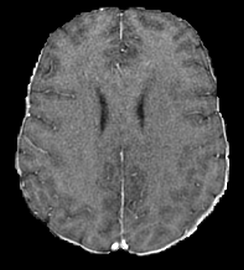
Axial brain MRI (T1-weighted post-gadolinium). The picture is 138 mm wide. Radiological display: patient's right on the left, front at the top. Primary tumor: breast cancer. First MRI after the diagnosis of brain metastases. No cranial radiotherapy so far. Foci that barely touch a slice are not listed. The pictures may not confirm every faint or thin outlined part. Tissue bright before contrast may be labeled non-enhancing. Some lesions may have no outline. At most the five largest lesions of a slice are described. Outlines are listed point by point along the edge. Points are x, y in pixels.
- Three lesions are outlined on this slice.
- A sheet-like enhancing lesion over the right frontotemporal region measures 76 mm from end to end in two parts. In the picture: parts at outline (22, 123) (25, 124) (24, 127) (25, 130) (22, 133) (22, 138) (20, 140) (20, 143) (18, 146) (18, 150) (19, 151) (19, 165) (22, 171) (22, 176) (20, 176) (16, 170) (16, 164) (15, 161) (16, 160) (16, 151) (17, 150) (17, 138) (21, 129) and outline (44, 48) (45, 52) (42, 56) (41, 62) (35, 75) (35, 79) (33, 82) (33, 86) (31, 88) (31, 95) (30, 96) (30, 102) (31, 103) (31, 113) (30, 114) (31, 116) (28, 117) (26, 119) (25, 122) (23, 121) (26, 114) (26, 101) (25, 98) (27, 95) (27, 86) (31, 81) (31, 77) (33, 75) (33, 69) (36, 66) (36, 62) (38, 61) (38, 57) (41, 53) (41, 50).
- Over the right parieto-occipital region there is a plaque-like enhancing deposit, 32 mm long and up to 2 mm thick. Position: outline (56, 233) (59, 233) (65, 237) (70, 237) (73, 239) (75, 239) (83, 245) (86, 245) (89, 248) (91, 248) (94, 250) (100, 250) (103, 252) (108, 252) (109, 254) (95, 254) (94, 253) (91, 253) (89, 251) (85, 250) (80, 246) (77, 246) (68, 241) (59, 238) (56, 236).
- Over the left cerebral hemisphere there is a plaque-like enhancing deposit, 123 mm from end to end in two parts. Position: parts at (216, 199) and outline (205, 48) (208, 49) (208, 54) (211, 57) (211, 67) (213, 68) (213, 74) (217, 78) (217, 81) (213, 79) (211, 73) (208, 68) (208, 61) (204, 53) (204, 49).